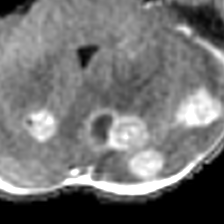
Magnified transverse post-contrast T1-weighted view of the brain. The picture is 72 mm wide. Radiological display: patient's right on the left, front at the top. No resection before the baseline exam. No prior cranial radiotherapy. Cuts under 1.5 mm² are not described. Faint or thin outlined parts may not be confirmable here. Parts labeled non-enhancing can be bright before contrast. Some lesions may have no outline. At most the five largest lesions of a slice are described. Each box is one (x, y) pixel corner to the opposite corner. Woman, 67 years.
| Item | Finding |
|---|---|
| Lesion 1 | metastasis in the right cerebellar hemisphere, 11 × 11 mm; box (23, 110) to (56, 143) |
| Lesion 2 | enhancing mass in the left cerebellar hemisphere, 30 × 18 mm, non-enhancing center; box (84, 108) to (165, 180) |
| Lesion 3 | enhancing metastasis in the left posterior fossa, 17 × 13 mm in the part shown; box (175, 86) to (223, 130) |